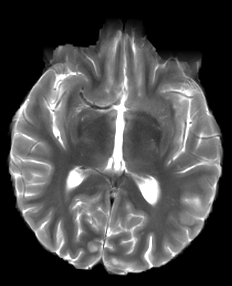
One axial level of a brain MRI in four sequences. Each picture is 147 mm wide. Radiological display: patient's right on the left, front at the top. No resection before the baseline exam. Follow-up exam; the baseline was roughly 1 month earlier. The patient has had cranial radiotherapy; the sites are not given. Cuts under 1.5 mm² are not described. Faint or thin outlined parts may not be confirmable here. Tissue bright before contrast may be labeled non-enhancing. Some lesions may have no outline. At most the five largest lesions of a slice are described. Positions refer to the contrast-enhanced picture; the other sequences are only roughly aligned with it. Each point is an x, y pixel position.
T2-weighted image.
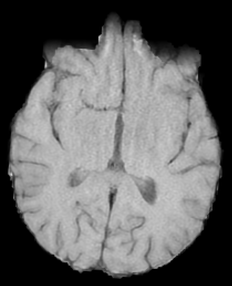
Pre-contrast T1-weighted image.
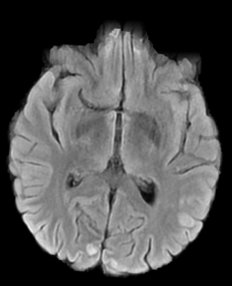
FLAIR image.
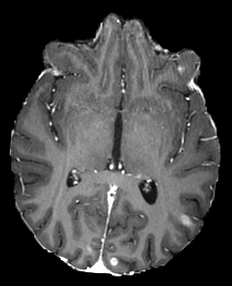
Post-contrast T1-weighted image.
Findings: Five lesions are outlined on this slice. In the right parieto-occipital region there is an enhancing metastasis, 6 × 4 mm. T2/FLAIR-bright signal around it, in keeping with edema, spans 8 × 8 mm. In the picture: (88, 247). An enhancing lesion, 7 × 6 mm, lies in the paramedian occipital region. In the picture: (113, 261). There is an enhancing lesion in the left deep gray matter, measuring 3 mm. Location in the picture: (138, 176). In the left frontal lobe there is an enhancing nodule, 6 × 5 mm. In the picture: (180, 69). A metastatic lesion in the left parietal lobe measures 11 × 7 mm. Position: (186, 221).
Impression: Multiple brain metastases.